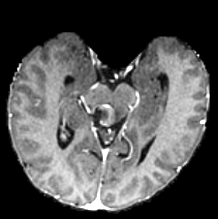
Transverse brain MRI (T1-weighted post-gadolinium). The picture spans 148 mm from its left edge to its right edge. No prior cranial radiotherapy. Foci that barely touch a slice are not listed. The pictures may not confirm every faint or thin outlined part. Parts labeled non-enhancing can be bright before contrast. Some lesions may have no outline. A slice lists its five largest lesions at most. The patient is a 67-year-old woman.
- A resection cavity of 15 × 11 mm lies on the right.
- In the brainstem there is enhancement along the surgical cavity, 16 mm long and up to 6 mm thick. A small part of it does not enhance.